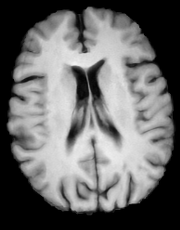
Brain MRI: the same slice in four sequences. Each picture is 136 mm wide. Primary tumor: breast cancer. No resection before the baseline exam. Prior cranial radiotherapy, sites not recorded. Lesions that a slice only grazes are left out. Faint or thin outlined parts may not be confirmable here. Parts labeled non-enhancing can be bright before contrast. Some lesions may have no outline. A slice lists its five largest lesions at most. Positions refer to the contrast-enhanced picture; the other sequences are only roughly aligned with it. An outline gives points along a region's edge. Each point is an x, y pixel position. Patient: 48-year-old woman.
Pre-contrast T1-weighted image.
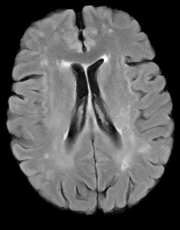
FLAIR image.
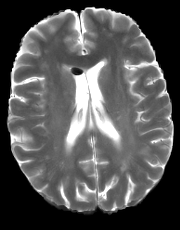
T2-weighted image.
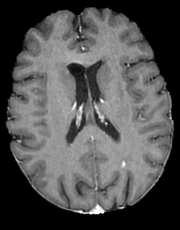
T1-weighted post-gadolinium image.
An enhancing metastasis, 6 × 4 mm, lies in the left parietal lobe. T2/FLAIR-bright signal around it, in keeping with edema, spans 12 × 7 mm. Position: outline 124,160 126,162 126,166 122,168 122,161.